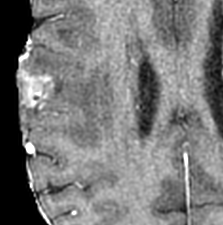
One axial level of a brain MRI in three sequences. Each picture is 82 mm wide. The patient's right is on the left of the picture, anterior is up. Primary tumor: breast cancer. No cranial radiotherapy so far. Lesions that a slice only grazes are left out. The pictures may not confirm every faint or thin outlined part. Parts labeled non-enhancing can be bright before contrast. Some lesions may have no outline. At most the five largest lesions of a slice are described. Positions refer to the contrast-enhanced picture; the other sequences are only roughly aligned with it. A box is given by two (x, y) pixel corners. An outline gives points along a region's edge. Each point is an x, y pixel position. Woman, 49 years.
Contrast-enhanced T1-weighted image.
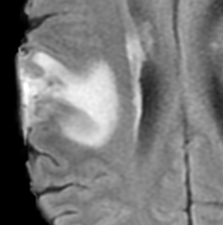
FLAIR image.
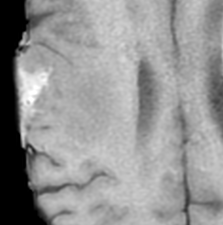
Pre-contrast T1-weighted image.
Postoperative cavity in the right frontoparietal region, 21 × 16 mm. T2/FLAIR-bright signal of 43 × 30 mm, edema or treatment change, borders it. Position: box (16, 67)-(53, 116). In the right frontoparietal region there is enhancement along the surgical cavity, 12 mm long and up to 4 mm thick. It lies within the bright signal around the cavity. Location in the picture: outline (47, 78) (53, 80) (53, 88) (47, 100) (44, 100) (34, 106) (34, 101) (37, 99) (41, 88) (48, 83).